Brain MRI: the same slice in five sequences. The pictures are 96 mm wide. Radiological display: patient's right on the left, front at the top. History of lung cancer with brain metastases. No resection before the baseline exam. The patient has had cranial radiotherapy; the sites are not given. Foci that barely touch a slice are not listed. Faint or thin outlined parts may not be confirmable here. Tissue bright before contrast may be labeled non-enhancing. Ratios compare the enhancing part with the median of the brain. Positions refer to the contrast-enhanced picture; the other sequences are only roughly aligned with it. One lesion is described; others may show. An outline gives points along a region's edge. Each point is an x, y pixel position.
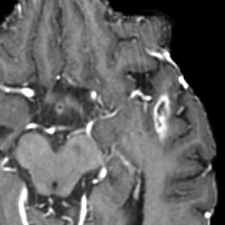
T1-weighted post-gadolinium image.
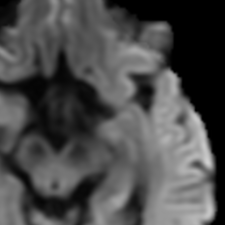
Diffusion-weighted image.
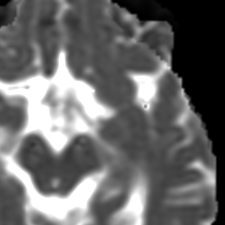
ADC map.
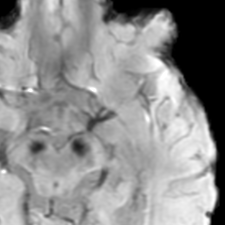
Susceptibility-weighted image.
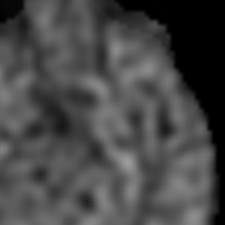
ASL perfusion image.
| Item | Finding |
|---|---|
| Lesion | enhancement along the surgical cavity in the left temporo-insular region, 20 × 9 mm, non-enhancing center; outline (163, 94) (172, 100) (172, 118) (169, 121) (170, 135) (162, 142) (152, 124) (152, 106) |
| ADC | ratio 1.1 |
| Susceptibility | no marked signal loss |
| Perfusion | ratio 0.8 |